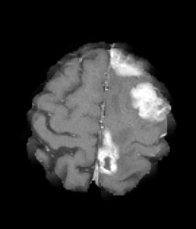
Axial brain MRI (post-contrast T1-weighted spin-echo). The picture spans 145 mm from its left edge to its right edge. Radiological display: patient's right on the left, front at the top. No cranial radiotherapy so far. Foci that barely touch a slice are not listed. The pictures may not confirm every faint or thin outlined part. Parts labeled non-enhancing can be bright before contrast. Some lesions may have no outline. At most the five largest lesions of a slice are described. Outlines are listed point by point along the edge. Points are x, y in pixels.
This slice shows three metastases. An enhancing lesion, 34 × 19 mm, lies in the left frontoparietal region. A non-enhancing core lies within it. Position: outline 105,127 111,130 112,141 118,145 118,153 120,154 116,170 106,173 98,167 98,161 95,157 98,146 105,139 102,136 102,129. In the left frontal lobe there is a metastasis, 26 × 15 mm. Location in the picture: outline 114,50 126,54 137,66 142,69 142,72 139,74 133,74 132,76 123,76 122,74 117,73 116,68 110,66 110,60 113,56, with a gap at outline 120,58 125,58 127,63 120,61. An enhancing mass, 34 × 25 mm, lies in the left frontal lobe. Position: outline 140,81 151,83 163,99 166,114 161,120 143,120 137,109 130,105 127,90.